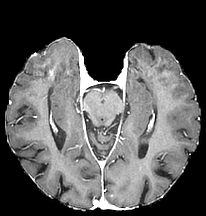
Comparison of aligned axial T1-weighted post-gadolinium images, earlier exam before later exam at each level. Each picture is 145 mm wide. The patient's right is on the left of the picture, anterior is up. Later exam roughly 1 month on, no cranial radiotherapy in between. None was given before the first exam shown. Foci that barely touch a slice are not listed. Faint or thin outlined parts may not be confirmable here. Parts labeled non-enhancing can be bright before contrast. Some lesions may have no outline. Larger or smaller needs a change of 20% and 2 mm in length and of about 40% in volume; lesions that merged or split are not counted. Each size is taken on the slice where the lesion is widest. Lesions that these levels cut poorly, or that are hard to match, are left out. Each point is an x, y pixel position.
Level 1, earlier: lesion in the paramedian occipital region, 3 mm, (111, 194).
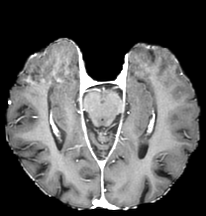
Level 1, later: the lesion in the paramedian occipital region is no longer outlined (previously 3 mm).
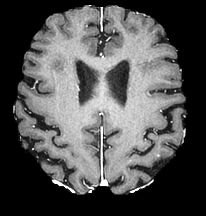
Level 2, earlier: lesion in the left parietal lobe, 3 mm, (158, 155).
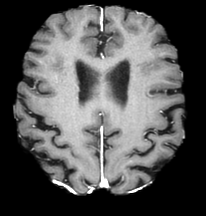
Level 2, later: the lesion in the left parietal lobe is no longer outlined (previously 3 mm).
- Among the lesions described: two no longer outlined.